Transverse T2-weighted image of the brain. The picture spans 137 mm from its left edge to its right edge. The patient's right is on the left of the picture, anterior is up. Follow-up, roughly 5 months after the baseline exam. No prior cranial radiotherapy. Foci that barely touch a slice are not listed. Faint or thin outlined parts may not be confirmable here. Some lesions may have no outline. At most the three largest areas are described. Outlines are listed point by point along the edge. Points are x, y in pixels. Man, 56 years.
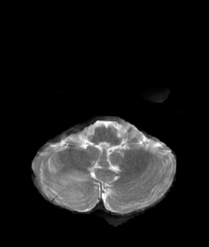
- Edema of 32 × 26 mm surrounds a 3 mm lesion in the right cerebellar hemisphere. Extent of the bright signal: outline 70,173 76,173 95,181 93,186 85,183 80,186 80,191 94,199 90,211 83,213 70,212 58,197 58,190 53,186 52,181 54,179 65,179.